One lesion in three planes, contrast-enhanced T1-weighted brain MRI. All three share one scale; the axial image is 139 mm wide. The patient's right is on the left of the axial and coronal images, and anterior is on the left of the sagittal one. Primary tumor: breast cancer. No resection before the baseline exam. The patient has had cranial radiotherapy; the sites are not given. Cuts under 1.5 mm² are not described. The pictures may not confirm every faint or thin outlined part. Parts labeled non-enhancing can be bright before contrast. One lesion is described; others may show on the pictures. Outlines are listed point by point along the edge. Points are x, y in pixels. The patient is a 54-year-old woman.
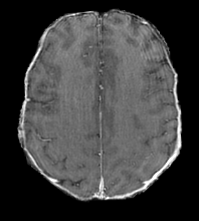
Axial: 114 mm long and up to 5 mm thick, (148, 182).
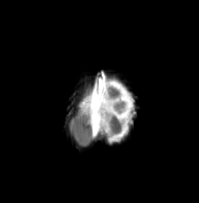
Coronal: 44 × 25 mm, outline 105,80 111,82 114,80 120,83 135,100 133,106 136,115 131,118 133,125 129,126 128,132 120,142 109,142 113,111 109,105 108,89 103,85, with a gap at outline 114,117 116,117 117,121 119,122 119,125 113,126.
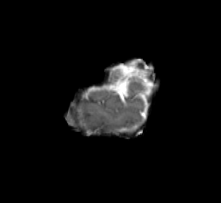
Sagittal: 54 × 50 mm, outline 134,59 154,68 155,79 152,73 149,78 157,85 147,99 150,103 147,120 136,131 138,133 131,133 130,125 142,118 140,112 144,111 141,110 144,106 141,100 123,103 118,98 109,98 113,90 91,93 89,98 82,96 92,86 106,85 114,66 125,65, with a gap at outline 129,85 146,85 144,88 140,88 139,90 129,90.
{"lesion": "sheet-like enhancing lesion over the left cerebral hemisphere", "size": "114 mm in the axial plane and 113 mm in height, 27 mL"}